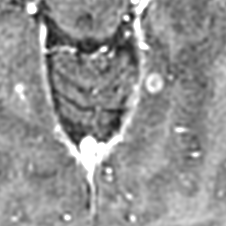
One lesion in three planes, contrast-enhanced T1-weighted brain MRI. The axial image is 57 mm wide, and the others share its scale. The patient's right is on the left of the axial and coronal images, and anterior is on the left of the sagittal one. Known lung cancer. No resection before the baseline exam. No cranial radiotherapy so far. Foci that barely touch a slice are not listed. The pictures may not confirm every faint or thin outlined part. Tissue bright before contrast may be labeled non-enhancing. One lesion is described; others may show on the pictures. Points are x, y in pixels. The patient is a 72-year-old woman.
Axial: 6 × 5 mm, (154, 83).
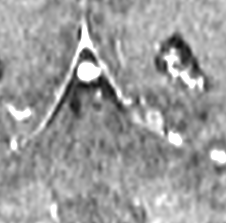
Coronal: 7 × 5 mm, (155, 119).
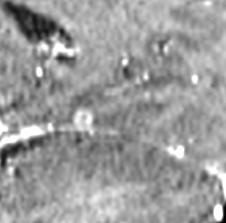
Sagittal: 6 × 6 mm, (84, 116).
- The images show an enhancing lesion near the tentorium on the left.
- It measures 6 × 5 mm in the axial plane and 6 mm in total height, with a volume of 0.08 mL.